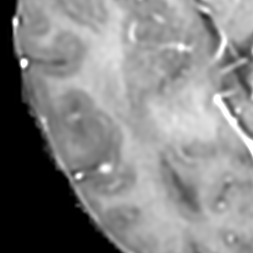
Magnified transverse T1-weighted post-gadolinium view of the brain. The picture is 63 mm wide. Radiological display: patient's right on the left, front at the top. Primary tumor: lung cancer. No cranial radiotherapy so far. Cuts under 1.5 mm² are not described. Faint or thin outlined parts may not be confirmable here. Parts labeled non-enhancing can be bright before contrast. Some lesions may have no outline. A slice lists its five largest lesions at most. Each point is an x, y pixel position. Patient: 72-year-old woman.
- An enhancing nodule in the right temporo-occipital region measures 4 mm. In the picture: (106, 168).